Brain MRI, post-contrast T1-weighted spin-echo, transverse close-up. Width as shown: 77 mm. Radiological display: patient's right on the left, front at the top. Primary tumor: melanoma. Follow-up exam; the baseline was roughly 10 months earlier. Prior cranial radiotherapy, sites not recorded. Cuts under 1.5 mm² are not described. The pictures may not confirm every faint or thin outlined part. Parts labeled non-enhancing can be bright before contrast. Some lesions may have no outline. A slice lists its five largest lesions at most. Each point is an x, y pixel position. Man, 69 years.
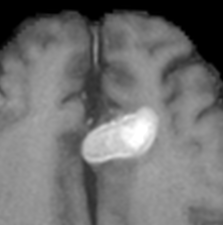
A metastasis in the left frontal lobe measures 30 × 17 mm. It has a part labeled non-enhancing. Location in the picture: (126, 137).